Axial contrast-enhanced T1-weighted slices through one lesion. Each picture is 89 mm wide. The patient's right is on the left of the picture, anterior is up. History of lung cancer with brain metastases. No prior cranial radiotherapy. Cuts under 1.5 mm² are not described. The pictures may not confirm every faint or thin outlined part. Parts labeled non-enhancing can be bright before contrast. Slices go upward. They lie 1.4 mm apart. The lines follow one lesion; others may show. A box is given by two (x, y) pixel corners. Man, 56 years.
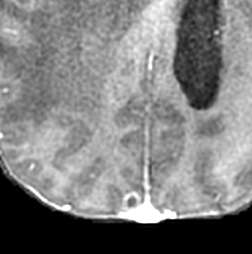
Slice 1: the lesion has no outline here.
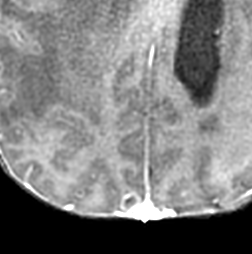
Slice 2: 6 × 4 mm, faint, box (180, 189)-(194, 203).
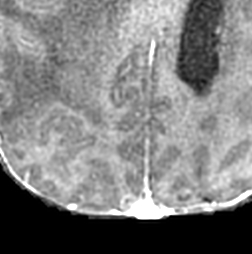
Slice 3: 8 × 6 mm, with a non-enhancing core, box (173, 189)-(195, 203).
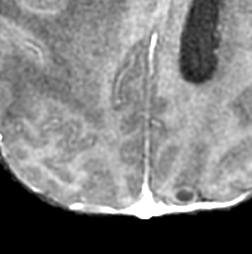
Slice 4: 9 × 7 mm, with a non-enhancing core, box (171, 187)-(196, 207).
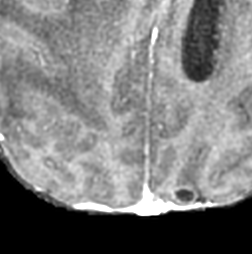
Slice 5: 10 × 8 mm, with a non-enhancing core, box (171, 185)-(199, 205).
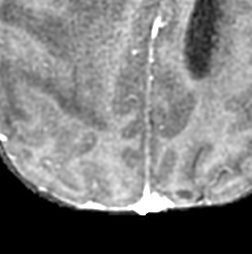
Slice 6: 10 × 7 mm, with a non-enhancing core, box (171, 185)-(197, 203).
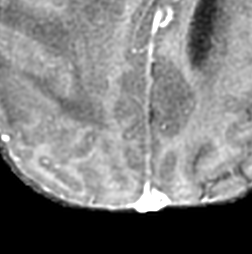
Slice 7: 6 × 4 mm, faint, box (174, 189)-(191, 197).
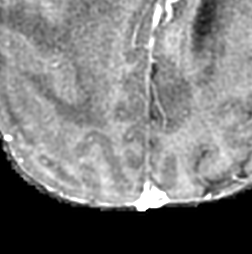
Slice 8: the lesion has no outline here.
Findings: The images show a lesion in the left parieto-occipital region. It measures 10 × 8 mm in the axial plane and 8 mm in total height, with a volume of 0.28 mL. About 47% of the lesion does not enhance.